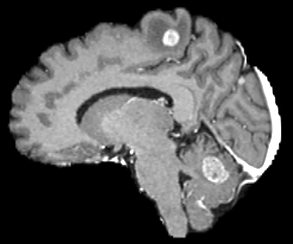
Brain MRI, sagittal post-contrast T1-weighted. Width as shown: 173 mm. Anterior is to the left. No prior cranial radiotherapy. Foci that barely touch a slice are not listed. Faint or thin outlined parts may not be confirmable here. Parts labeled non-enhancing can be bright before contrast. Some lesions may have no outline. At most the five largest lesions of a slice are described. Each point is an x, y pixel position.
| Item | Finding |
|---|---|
| Lesion 1 | faint lesion in the right frontal lobe, 3 mm; (118, 36) |
| Lesion 2 | enhancing nodule in the right frontal lobe, 2 mm; (139, 69) |
| Lesion 3 | metastatic lesion in the right frontoparietal region, 11 × 11 mm; (170, 38) |
| Lesion 4 | metastasis in the right cerebellar hemisphere, 20 × 15 mm, small non-enhancing parts; (213, 169) |
| Lesion 5 | metastasis in the right parieto-occipital region, 5 × 5 mm; (241, 80) |